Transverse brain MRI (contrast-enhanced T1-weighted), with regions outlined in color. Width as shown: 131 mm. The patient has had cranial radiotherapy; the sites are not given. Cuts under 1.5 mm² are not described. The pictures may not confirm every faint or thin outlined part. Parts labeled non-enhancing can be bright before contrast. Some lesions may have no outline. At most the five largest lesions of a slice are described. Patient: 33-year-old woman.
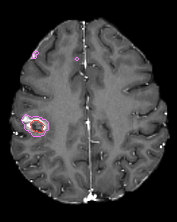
Magenta: tumor; red: non-enhancing core.
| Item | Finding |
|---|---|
| Lesion 1 | enhancing metastasis in the right frontoparietal region, 21 × 15 mm, non-enhancing center |
| Lesion 2 | enhancing metastasis in the right frontal lobe, 6 × 3 mm |
| Lesion 3 | lesion in the right frontal lobe, 2 mm, faint |